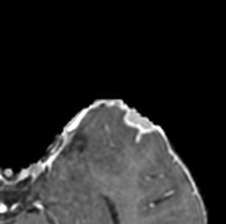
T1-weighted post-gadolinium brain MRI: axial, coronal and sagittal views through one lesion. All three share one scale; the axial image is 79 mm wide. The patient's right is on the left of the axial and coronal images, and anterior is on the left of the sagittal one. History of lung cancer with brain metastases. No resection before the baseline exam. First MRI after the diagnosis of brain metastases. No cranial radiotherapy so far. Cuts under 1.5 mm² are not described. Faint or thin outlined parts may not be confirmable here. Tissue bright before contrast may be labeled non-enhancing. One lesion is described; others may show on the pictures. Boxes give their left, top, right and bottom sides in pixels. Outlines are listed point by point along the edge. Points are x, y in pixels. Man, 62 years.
Axial: 25 mm long and up to 6 mm thick, outline (112, 99) (122, 99) (129, 109) (136, 109) (143, 117) (162, 128) (169, 144) (163, 141) (163, 137) (156, 130) (151, 133) (140, 133) (136, 128) (129, 127) (123, 122) (124, 114) (118, 110) (117, 105) (111, 104).
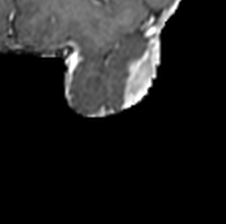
Coronal: 27 × 10 mm, box left=123, top=39, right=159, bottom=109.
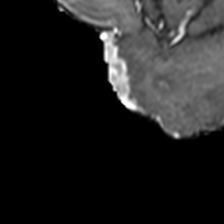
Sagittal: 26 mm long and up to 7 mm thick, box left=103, top=40, right=135, bottom=111.
- There is a plaque-like enhancing deposit over the left temporal region.
- It extends over 25 mm in the axial plane and 25 mm in height; volume 1.4 mL.